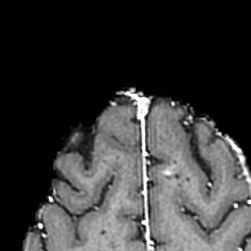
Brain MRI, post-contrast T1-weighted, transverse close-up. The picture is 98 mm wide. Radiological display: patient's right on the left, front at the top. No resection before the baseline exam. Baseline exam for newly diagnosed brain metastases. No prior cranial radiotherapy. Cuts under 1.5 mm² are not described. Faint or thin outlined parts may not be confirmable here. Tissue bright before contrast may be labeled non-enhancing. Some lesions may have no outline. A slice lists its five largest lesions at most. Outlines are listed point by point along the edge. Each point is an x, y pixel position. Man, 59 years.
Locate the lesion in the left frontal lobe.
Outline 173,164 175,166 171,175 161,173 163,169.
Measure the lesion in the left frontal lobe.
About 6 × 4 mm.